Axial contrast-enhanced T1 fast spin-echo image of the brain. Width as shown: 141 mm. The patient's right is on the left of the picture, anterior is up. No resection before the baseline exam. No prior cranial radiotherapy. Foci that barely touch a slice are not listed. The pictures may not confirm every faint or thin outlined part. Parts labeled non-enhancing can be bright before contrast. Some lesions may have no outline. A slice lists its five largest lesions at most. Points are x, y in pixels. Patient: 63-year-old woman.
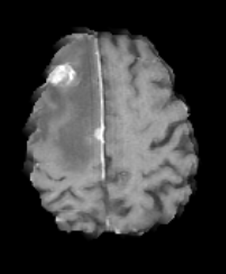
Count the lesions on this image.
Two: 19 × 15 mm in the right frontal lobe and 9 × 6 mm near the midline.
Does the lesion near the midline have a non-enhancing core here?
No non-enhancing core is outlined in it.
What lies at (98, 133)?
A metastatic lesion near the midline measures 9 × 6 mm.